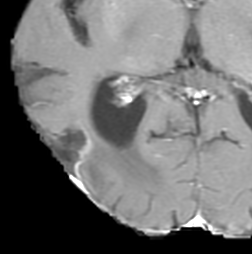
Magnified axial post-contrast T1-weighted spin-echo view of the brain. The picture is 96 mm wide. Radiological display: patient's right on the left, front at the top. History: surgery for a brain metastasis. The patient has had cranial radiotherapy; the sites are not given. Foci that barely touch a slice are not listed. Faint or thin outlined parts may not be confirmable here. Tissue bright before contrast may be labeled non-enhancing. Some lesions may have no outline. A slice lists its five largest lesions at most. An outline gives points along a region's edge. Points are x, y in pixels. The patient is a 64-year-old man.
Findings: Postoperative cavity in the right cerebral hemisphere, 15 × 13 mm. Position: outline 69,125 74,128 80,128 87,138 76,163 68,161 58,148 53,146 53,142 61,141 55,134 60,133. Enhancement along the surgical cavity, 21 × 14 mm in three parts, lies in the right cerebral hemisphere. Position: parts at outline 53,137 58,137 60,139 61,139 61,141 60,142 57,141 54,141 53,140 and outline 86,141 89,141 90,148 84,160 79,164 80,180 75,176 75,163 78,160 78,153 and outline 83,126 88,129 86,132 82,131.
Impression: Enhancing tissue at the cavity margin in the right cerebral hemisphere.